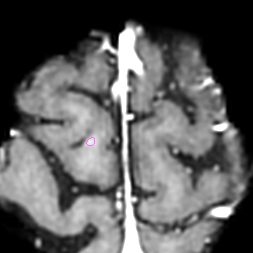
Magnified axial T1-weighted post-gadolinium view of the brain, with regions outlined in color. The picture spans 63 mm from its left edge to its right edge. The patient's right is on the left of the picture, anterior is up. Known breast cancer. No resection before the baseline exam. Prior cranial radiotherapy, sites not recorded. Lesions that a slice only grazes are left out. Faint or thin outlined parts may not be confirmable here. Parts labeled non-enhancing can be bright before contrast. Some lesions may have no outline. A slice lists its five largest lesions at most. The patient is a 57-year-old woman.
Magenta: tumor.
An enhancing metastasis, 2 mm, lies in the right frontal lobe.